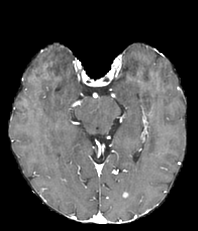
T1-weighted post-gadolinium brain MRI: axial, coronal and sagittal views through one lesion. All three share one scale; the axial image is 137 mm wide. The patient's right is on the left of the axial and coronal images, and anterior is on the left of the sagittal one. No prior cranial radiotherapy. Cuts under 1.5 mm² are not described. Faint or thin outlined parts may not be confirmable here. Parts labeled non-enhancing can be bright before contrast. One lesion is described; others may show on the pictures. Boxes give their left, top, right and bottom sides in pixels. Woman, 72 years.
Axial: 5 × 5 mm, box left=122, top=192, right=129, bottom=199.
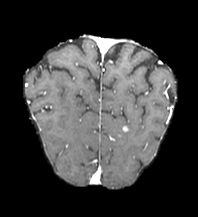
Coronal: 5 × 5 mm, box left=122, top=126, right=129, bottom=133.
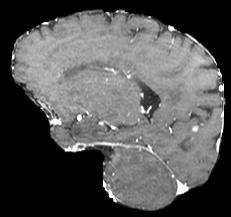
Sagittal: 5 × 5 mm, box left=192, top=126, right=199, bottom=133.
{"lesion": "metastasis in the left parieto-occipital region", "size": "5 × 5 mm axial, 5 mm high, 0.06 mL"}